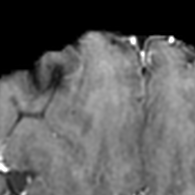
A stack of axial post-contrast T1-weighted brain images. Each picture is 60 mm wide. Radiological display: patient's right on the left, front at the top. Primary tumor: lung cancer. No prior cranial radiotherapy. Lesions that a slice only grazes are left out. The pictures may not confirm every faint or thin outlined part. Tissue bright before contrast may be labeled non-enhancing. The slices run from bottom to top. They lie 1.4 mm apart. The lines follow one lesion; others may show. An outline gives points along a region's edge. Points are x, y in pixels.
Slice 1: the lesion has no outline here.
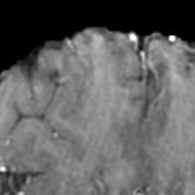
Slice 2: the lesion has no outline here.
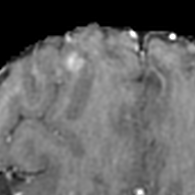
Slice 3: 7 × 7 mm, outline 74,51 87,60 83,71 78,74 68,72 65,67 65,59.
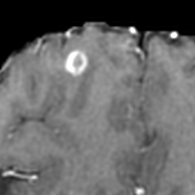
Slice 4: 9 × 8 mm, outline 73,49 82,49 88,55 88,71 79,77 68,74 63,69 65,57.
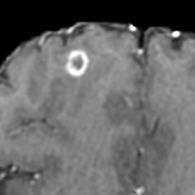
Slice 5: 10 × 9 mm, with a non-enhancing core, outline 73,49 85,49 90,57 88,73 83,77 70,77 64,69 67,53.
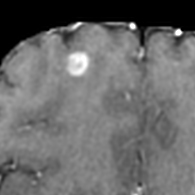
Slice 6: 9 × 8 mm, outline 74,51 84,51 90,57 90,67 81,77 70,76 65,69 67,55.
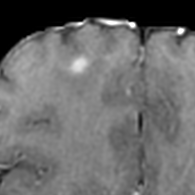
Slice 7: 8 × 6 mm, outline 73,56 88,57 90,65 87,72 75,76 68,72 67,64.
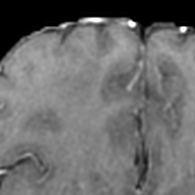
Slice 8: the lesion has no outline here.
There is a metastasis in the right frontal lobe. Overall size: 10 × 9 mm axially, 8 mm craniocaudally; volume 0.31 mL. About 8% of the lesion does not enhance.